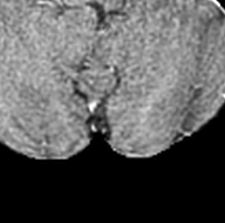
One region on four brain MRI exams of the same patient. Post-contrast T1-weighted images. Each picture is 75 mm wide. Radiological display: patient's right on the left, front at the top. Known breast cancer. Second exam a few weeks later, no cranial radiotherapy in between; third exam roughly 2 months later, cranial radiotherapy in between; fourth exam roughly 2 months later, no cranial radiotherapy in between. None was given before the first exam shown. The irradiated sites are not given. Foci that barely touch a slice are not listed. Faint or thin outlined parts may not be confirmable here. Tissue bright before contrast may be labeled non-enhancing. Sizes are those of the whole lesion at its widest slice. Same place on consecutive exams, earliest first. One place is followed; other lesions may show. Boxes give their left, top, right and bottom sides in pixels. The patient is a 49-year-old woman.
First exam: no lesion outlined at this place.
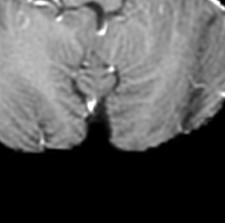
Second exam: no lesion outlined at this place.
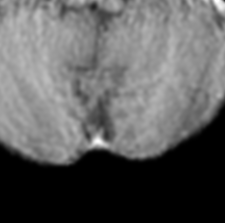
Third exam: no lesion outlined at this place.
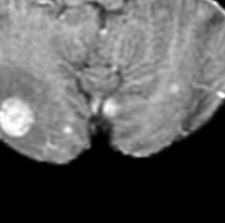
Fourth exam: 3 mm, 0.01 mL, box left=63, top=126, right=71, bottom=132.
- Target: a metastasis in the right cerebellar hemisphere.
- On the second exam, it has no outline yet.
- On the third exam, it has no outline yet.
- On the fourth exam, it was not there before and measures 3 mm.